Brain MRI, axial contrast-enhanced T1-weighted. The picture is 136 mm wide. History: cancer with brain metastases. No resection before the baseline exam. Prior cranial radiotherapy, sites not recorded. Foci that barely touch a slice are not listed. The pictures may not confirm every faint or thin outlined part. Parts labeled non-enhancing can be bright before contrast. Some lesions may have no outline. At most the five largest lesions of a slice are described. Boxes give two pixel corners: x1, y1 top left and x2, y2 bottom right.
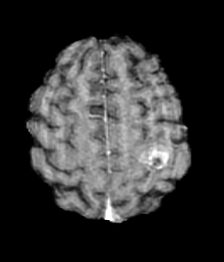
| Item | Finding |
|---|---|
| Lesion 1 | metastasis in the left frontoparietal region, 23 × 16 mm, with a part labeled non-enhancing; box x1=137 y1=143 x2=173 y2=171 |